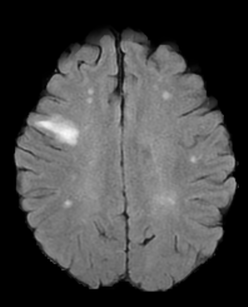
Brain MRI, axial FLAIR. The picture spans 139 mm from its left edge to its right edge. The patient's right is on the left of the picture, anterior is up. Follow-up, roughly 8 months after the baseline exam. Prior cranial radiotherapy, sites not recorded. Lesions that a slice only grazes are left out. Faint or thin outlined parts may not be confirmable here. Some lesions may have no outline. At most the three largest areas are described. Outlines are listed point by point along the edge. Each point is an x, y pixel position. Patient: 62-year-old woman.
Findings: Bright signal of 27 × 14 mm, edema or treatment change, lies around a 3 mm lesion in the right frontal lobe. Extent of the bright signal: outline (53, 115) (60, 115) (78, 127) (80, 136) (76, 145) (60, 144) (55, 140) (54, 132) (43, 131) (35, 126) (36, 120).
Impression: Perilesional edema or treatment change.